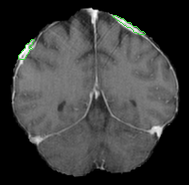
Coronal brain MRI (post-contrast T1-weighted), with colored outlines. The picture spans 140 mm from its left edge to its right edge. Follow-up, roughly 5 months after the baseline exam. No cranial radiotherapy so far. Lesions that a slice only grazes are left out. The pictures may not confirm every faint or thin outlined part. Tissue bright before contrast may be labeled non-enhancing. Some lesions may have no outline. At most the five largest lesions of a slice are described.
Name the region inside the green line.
A thin, surface-based enhancing metastasis over the right parietal region measures 18 mm long and up to 4 mm thick. Over the left frontoparietal region there is a plaque-like enhancing deposit, 27 mm long and up to 3 mm thick.